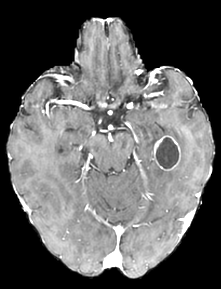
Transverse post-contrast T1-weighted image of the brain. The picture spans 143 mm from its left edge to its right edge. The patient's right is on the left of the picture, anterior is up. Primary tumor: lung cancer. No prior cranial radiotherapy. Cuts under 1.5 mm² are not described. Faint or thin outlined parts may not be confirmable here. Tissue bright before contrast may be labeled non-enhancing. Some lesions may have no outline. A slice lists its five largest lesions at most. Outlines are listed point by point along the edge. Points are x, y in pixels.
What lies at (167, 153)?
A centrally non-enhancing metastasis, 24 × 20 mm, lies in the left temporal lobe. It is ring-enhancing.
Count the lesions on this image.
One: 24 × 20 mm in the left temporal lobe.
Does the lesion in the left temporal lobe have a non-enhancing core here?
Yes, a non-enhancing core is outlined in it.